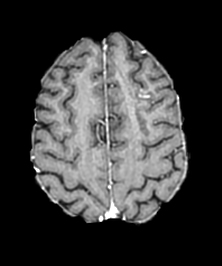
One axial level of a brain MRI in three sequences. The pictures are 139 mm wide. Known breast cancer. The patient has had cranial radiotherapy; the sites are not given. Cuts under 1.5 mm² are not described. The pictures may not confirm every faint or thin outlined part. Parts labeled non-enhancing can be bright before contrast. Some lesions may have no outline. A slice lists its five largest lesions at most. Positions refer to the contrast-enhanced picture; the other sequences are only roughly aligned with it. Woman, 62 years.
Contrast-enhanced T1-weighted image.
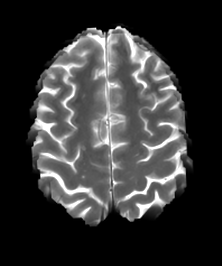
T2-weighted image.
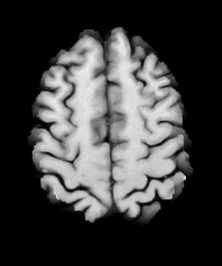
Pre-contrast T1-weighted image.
In the left frontal lobe there is an enhancing lesion, 8 × 5 mm. T2/FLAIR-bright signal of 7 × 5 mm, in keeping with edema, is outlined beside it.